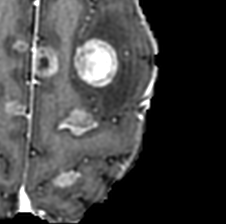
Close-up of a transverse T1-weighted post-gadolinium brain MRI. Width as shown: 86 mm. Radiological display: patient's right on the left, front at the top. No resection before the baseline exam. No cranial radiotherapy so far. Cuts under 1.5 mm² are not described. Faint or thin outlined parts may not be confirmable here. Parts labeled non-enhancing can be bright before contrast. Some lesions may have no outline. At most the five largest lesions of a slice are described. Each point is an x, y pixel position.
There is an enhancing metastasis in the right frontal lobe, measuring 9 × 8 mm. In the picture: (13, 108). A metastatic lesion, 12 × 10 mm, lies in the left frontal lobe. It has a non-enhancing center. Position: (46, 64). An enhancing lesion in the left frontoparietal region measures 12 × 7 mm. Position: (64, 180). In the left frontal lobe there is an enhancing lesion, 14 × 11 mm. Location in the picture: (79, 122). A metastatic lesion in the left frontal lobe measures 20 × 18 mm. Position: (96, 62).